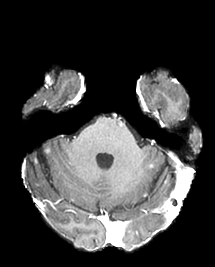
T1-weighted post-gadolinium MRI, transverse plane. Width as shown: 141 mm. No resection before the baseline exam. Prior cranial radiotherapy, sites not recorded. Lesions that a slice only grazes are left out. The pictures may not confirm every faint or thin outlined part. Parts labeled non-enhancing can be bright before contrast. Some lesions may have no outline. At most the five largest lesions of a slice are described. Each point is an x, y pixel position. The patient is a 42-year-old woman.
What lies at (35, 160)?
Near the tentorium on the right there is a metastatic lesion, 4 mm.